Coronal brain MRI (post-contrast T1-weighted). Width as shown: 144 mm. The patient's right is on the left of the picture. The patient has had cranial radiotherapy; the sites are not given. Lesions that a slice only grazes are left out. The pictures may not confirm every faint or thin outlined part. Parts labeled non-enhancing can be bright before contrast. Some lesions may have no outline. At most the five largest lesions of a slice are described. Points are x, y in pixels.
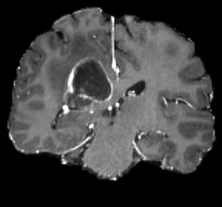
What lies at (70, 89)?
Enhancement along the surgical cavity in the right cerebral hemisphere measures 35 × 33 mm in two parts.